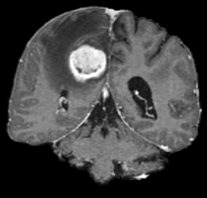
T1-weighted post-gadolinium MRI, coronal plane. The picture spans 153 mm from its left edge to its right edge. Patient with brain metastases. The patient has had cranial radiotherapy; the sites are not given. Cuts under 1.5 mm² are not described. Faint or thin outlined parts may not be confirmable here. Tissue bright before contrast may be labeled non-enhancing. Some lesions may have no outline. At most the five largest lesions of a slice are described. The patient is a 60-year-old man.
- In the right cerebral hemisphere there is a metastasis, 30 × 29 mm. A small part of it does not enhance.